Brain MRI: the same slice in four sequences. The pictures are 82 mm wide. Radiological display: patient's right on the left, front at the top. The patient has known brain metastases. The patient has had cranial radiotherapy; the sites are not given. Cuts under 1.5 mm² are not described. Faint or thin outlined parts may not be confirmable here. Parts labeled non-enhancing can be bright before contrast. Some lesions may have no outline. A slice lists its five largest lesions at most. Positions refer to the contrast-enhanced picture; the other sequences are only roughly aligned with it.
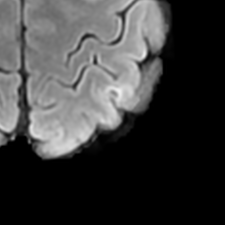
FLAIR image.
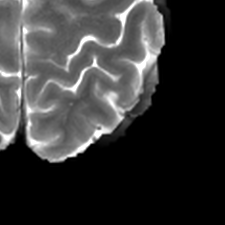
T2-weighted image.
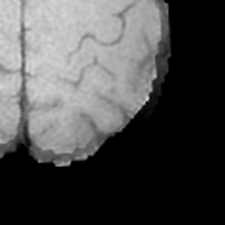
Pre-contrast T1-weighted image.
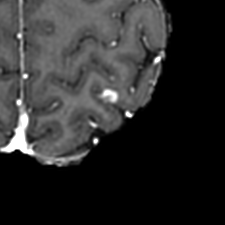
Post-contrast T1-weighted image.
In the left parietal lobe there is a metastasis, 8 × 6 mm. Edema of 8 × 5 mm is outlined next to it on this slice.